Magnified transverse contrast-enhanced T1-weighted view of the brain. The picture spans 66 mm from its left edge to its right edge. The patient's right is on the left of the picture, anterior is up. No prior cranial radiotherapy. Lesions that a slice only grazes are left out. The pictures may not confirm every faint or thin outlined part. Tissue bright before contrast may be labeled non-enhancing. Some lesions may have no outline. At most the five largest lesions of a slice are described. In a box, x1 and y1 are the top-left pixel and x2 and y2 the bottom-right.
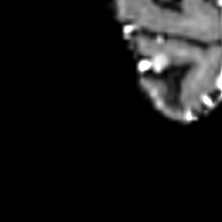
- An enhancing metastasis, 7 × 5 mm, lies in the right frontoparietal region. Position: box x1=150 y1=53 x2=172 y2=73.